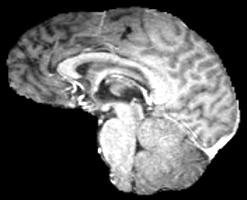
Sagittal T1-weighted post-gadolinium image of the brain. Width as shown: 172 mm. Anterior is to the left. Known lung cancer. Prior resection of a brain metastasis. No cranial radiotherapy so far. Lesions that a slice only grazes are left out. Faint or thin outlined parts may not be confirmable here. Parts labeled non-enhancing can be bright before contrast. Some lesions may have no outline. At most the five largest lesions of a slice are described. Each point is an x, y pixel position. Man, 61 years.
Findings: There is a faint lesion in the right cerebellar hemisphere, measuring 16 × 13 mm in two parts. Position: parts at (165, 144) and (163, 153).
Impression: Poorly enhancing lesion in the right cerebellar hemisphere.